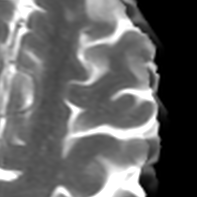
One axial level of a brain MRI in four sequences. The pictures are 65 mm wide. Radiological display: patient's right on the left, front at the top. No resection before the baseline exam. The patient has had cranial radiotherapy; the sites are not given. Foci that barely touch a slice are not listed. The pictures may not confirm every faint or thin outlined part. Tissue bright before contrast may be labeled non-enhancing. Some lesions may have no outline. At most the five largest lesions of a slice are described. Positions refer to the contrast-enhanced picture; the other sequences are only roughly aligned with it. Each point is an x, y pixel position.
T2-weighted image.
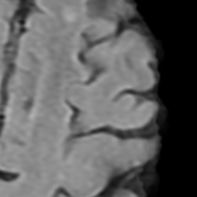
FLAIR image.
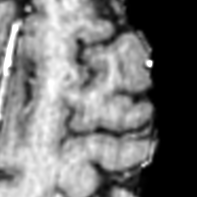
T1-weighted post-gadolinium image.
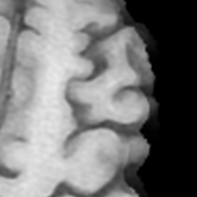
Pre-contrast T1-weighted image.
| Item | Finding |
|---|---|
| Lesion 1 | lesion in the left frontal lobe, 6 × 5 mm, no edema outlined; (65, 77) |